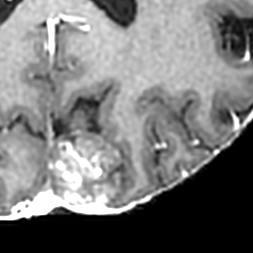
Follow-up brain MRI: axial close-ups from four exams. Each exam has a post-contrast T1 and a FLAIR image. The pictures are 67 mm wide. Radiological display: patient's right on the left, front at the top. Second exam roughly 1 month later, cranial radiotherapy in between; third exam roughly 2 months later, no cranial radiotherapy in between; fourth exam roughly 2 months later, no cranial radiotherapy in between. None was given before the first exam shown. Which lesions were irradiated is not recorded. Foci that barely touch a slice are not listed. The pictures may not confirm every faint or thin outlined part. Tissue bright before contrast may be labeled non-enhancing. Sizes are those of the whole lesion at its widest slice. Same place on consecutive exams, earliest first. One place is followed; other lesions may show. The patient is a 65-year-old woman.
First exam: 23 × 20 mm, 4.0 mL.
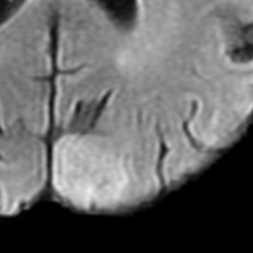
First exam, FLAIR: edema 13 × 6 mm at this level, 4.5 mL in all.
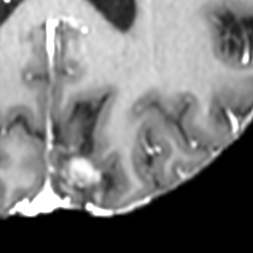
Second exam: 16 × 10 mm, 0.83 mL in two parts.
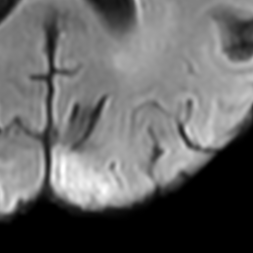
Second exam, FLAIR: edema 20 × 13 mm at this level, 2.7 mL in all.
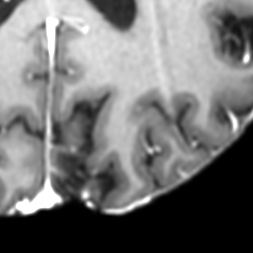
Third exam: 5 × 3 mm, 0.02 mL.
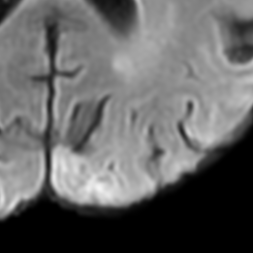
Third exam, FLAIR: edema 22 × 12 mm at this level, 3.2 mL in all.
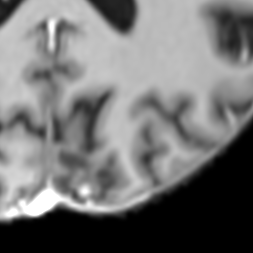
Fourth exam: 5 × 4 mm, 0.09 mL in two parts.
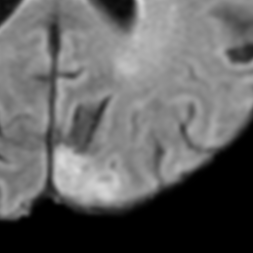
Fourth exam, FLAIR: edema 20 × 13 mm at this level, 3.9 mL in all.
- The images follow a metastasis in the left parieto-occipital region.
- On the second exam, it has a volume of 0.83 mL, previously 4.0 mL.
- On the third exam, it has a volume of 0.02 mL, previously 0.83 mL.
- On the fourth exam, it has a volume of 0.09 mL, previously 0.02 mL.